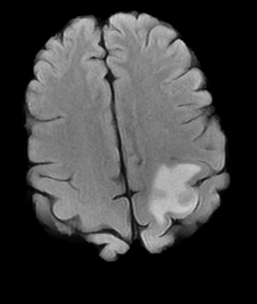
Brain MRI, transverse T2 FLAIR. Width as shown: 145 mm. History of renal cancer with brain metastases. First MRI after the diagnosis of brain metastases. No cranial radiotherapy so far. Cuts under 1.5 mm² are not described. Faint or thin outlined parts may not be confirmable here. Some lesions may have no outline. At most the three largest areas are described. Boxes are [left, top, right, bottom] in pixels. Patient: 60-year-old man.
Findings: Bright signal of 40 × 30 mm, in keeping with edema, lies around a 2 mm lesion in the left frontoparietal region. Extent of the bright signal: box [150, 163, 201, 225].
Impression: Perilesional edema.